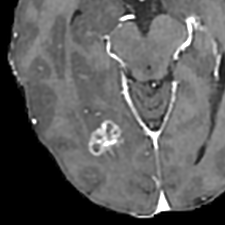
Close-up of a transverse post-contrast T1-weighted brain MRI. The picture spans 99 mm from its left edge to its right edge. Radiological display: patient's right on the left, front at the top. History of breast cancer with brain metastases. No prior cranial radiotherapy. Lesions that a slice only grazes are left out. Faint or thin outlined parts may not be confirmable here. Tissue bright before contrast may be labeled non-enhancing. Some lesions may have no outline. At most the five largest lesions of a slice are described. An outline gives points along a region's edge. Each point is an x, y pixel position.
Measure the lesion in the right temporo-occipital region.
About 18 × 14 mm.
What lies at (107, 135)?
In the right temporo-occipital region there is a metastatic lesion, 18 × 14 mm. It is partly non-enhancing.